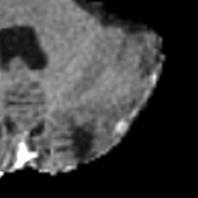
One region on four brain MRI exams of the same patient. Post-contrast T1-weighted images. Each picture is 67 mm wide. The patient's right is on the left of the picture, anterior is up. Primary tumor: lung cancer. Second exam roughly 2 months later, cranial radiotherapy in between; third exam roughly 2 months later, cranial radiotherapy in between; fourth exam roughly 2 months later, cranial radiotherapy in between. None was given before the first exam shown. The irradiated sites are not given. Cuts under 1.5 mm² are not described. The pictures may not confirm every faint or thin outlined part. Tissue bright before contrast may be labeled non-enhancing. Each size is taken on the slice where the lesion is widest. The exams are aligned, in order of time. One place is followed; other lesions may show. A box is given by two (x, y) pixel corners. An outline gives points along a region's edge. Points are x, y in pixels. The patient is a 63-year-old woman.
First exam: 5 × 4 mm, 0.03 mL, outline (121, 119) (127, 123) (127, 128) (124, 131) (115, 131) (115, 125) (118, 124).
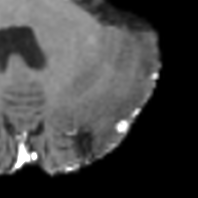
Second exam: 5 × 4 mm, 0.05 mL, outline (119, 121) (130, 123) (126, 131) (115, 129) (115, 123).
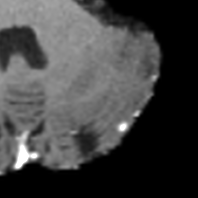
Third exam: 4 mm, 0.02 mL, box (119, 123)-(127, 131).
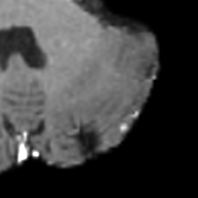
Fourth exam: 3 mm, 0.01 mL, box (121, 123)-(127, 131).
Target: a metastasis in the left cerebellar hemisphere. On the second exam, it measures 5 mm, previously 5 mm (volume 0.03 to 0.05 mL). On the third exam, it measures 4 mm, previously 5 mm (volume 0.05 to 0.02 mL). On the fourth exam, it measures 3 mm against 4 mm before (volume 0.02 to 0.01 mL).